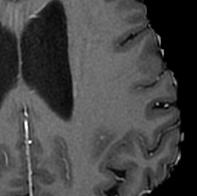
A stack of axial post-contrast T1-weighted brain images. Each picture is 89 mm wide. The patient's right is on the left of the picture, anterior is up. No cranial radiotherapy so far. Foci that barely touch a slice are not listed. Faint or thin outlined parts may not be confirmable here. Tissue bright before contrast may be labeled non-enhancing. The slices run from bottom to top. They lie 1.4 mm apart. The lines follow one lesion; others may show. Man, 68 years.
Slice 1: the lesion has no outline here.
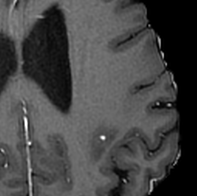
Slice 2: 4 mm.
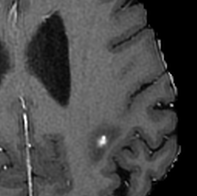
Slice 3: 6 × 5 mm.
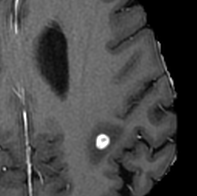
Slice 4: 8 × 7 mm.
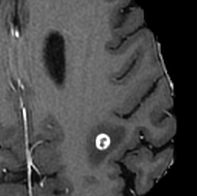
Slice 5: 8 × 8 mm, with a non-enhancing core.
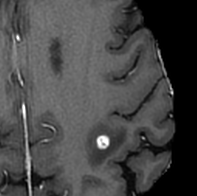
Slice 6: 8 × 7 mm.
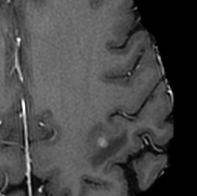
Slice 7: 3 mm.
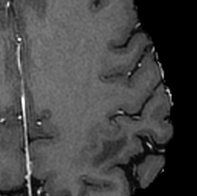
Slice 8: the lesion has no outline here.
Findings: There is an enhancing metastasis in the left frontoparietal region. Overall size: 8 × 8 mm axially, 9 mm craniocaudally; volume 0.22 mL. About 6% of the lesion does not enhance.